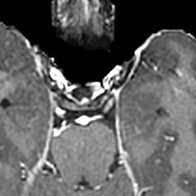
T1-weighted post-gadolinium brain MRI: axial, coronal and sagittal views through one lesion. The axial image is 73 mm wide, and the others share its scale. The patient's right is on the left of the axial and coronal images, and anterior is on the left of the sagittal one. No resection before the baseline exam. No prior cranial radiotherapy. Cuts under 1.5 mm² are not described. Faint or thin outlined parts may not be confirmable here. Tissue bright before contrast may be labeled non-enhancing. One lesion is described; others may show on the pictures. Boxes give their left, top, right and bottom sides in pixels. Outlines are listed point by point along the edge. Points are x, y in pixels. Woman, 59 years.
Axial: 6 × 2 mm, outline (109, 99) (113, 99) (114, 104) (109, 108) (108, 112) (104, 112).
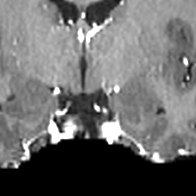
Coronal: 2 mm, box left=103, top=108, right=109, bottom=114.
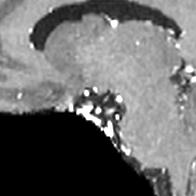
Sagittal: 3 mm, box left=106, top=108, right=114, bottom=114.
Findings: There is an enhancing metastasis on the left. It measures 6 × 2 mm in the axial plane and 5 mm in total height, with a volume of 0.03 mL.